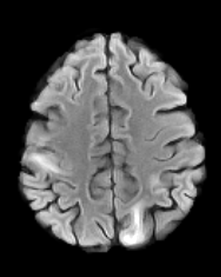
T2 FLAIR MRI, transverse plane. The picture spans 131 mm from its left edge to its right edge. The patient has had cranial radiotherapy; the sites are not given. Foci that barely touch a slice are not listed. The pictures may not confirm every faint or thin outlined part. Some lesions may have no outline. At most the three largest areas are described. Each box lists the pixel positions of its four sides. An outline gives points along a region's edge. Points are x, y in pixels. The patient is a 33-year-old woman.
Findings: Edema of 23 × 12 mm surrounds a 10 × 8 mm lesion in the right frontoparietal region. Extent of the bright signal: box left=28, top=151, right=62, bottom=173. A lesion of 17 × 10 mm in the left parieto-occipital region has surrounding bright signal, in keeping with edema, over 28 × 15 mm. Extent of the bright signal: outline (139, 201) (143, 205) (142, 222) (145, 224) (146, 236) (139, 244) (126, 245) (121, 241) (121, 230) (126, 227) (131, 207), except outline (134, 216) (141, 218) (141, 229) (135, 241) (126, 241) (122, 234) (131, 224). Bright signal of 8 × 5 mm, edema or treatment change, borders an 8 × 7 mm lesion in the left parietal lobe. Extent of the bright signal: box left=149, top=177, right=159, bottom=188.
Impression: Perilesional edema or treatment change.